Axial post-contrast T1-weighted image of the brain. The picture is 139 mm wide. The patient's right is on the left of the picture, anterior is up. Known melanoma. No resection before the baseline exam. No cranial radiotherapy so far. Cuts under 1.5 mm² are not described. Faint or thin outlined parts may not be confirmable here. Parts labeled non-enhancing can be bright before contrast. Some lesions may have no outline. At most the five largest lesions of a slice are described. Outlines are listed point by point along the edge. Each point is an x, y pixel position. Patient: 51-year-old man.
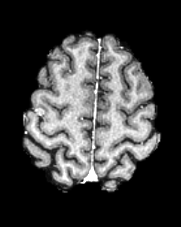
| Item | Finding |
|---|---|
| Lesion 1 | enhancing metastasis in the right frontal lobe, 9 × 7 mm; outline (36, 108) (43, 108) (46, 113) (45, 113) (43, 116) (39, 116) (39, 115) (35, 112) (35, 109) |